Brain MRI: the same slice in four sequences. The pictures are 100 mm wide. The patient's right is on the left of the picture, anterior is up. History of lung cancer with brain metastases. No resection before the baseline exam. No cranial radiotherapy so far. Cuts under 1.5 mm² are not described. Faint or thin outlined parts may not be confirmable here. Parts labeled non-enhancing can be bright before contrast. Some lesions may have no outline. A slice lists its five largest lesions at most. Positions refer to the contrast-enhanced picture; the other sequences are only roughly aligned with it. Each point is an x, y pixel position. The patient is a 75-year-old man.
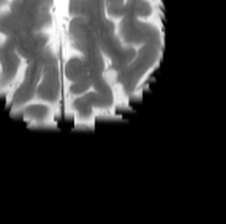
T2-weighted image.
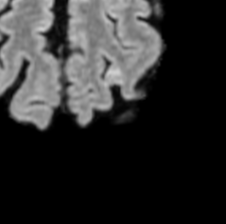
T2 FLAIR image.
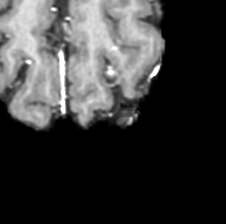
Post-contrast T1-weighted image.
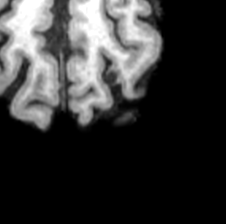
Unenhanced T1-weighted image.
Findings: A faint lesion in the left frontal lobe measures 9 × 8 mm. Position: (112, 78).
Impression: Faint lesion in the left frontal lobe.